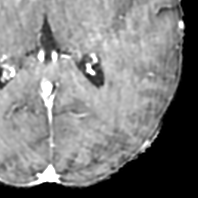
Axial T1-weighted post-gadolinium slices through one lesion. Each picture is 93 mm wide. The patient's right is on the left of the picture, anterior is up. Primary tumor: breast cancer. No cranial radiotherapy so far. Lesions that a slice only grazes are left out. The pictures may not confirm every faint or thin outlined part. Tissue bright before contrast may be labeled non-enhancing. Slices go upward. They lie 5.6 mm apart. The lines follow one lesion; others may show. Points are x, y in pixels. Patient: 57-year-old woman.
Slice 1: the lesion has no outline here.
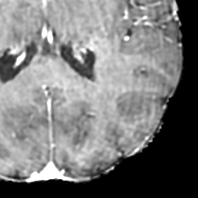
Slice 2: 6 × 2 mm, (142, 144).
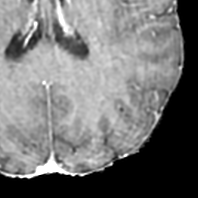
Slice 3: 10 mm from end to end in two parts, faint, parts at (138, 146) and (148, 134).
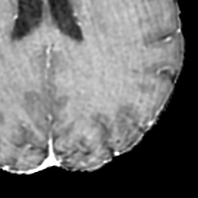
Slice 4: 15 mm from end to end in two parts, faint, parts at (127, 149) and (139, 139).
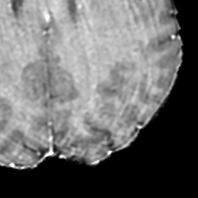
Slice 5: 10 mm from end to end in three parts, faint, parts at (125, 145) and (132, 138) and (135, 134).
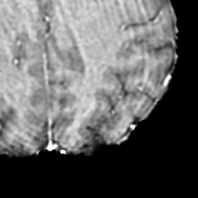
Slice 6: 3 mm, (124, 138).
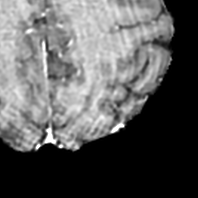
Slice 7: the lesion has no outline here.
- The images show a plaque-like enhancing deposit over the left parieto-occipital region.
- It extends over 15 mm in the axial plane and 27 mm in height; volume 0.24 mL.